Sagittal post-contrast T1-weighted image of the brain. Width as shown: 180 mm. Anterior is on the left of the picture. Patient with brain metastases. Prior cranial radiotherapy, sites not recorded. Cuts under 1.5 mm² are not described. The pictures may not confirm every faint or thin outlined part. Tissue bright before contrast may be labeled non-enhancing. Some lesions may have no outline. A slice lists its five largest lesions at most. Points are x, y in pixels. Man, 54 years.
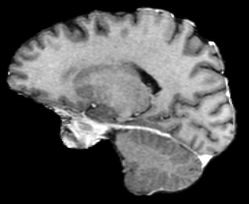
{"outlined lesions": 2, "lesion 1": "metastasis near the tentorium on the right, 46 × 6 mm; (148, 129)", "lesion 2": "sheet-like enhancing lesion over the right cerebellar hemisphere, 18 mm from end to end in two parts; parts at (151, 191) and (167, 189)"}